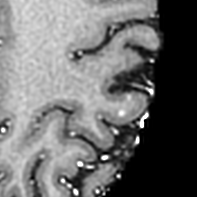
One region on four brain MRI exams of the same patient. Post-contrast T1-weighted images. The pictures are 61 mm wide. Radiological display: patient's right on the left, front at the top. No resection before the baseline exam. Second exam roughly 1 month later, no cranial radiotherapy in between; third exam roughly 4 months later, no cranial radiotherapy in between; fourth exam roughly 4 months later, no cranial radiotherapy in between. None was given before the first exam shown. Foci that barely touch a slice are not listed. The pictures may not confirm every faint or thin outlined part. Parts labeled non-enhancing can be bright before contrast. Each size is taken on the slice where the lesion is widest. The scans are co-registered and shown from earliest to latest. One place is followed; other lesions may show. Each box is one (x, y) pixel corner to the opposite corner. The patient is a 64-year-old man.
First exam: 3 mm, 0.01 mL, box (119, 107) to (126, 117).
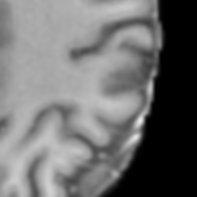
Second exam: no lesion outlined at this place.
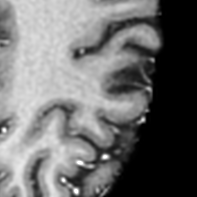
Third exam: no lesion outlined at this place.
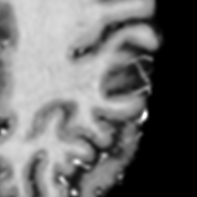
Fourth exam: no lesion outlined at this place.
Findings: A metastasis in the left parietal lobe is followed. On the second exam, it is not outlined any more (3 mm before). On the third exam, it still has no outline. On the fourth exam, it still has no outline.
Impression: Lesion in the left parietal lobe: no longer outlined.